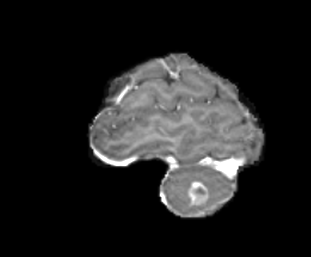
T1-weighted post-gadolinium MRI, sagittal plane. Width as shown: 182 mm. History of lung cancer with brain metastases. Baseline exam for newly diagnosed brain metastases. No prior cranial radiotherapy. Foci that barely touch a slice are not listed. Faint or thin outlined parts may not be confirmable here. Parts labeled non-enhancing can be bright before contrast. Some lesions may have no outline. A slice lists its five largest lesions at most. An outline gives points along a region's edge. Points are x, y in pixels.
{"lesion 1": "enhancing metastasis in the right cerebellar hemisphere, 16 × 14 mm, non-enhancing center; outline 192,181 202,181 210,193 210,198 201,205 189,205 191,200 187,196 187,189"}